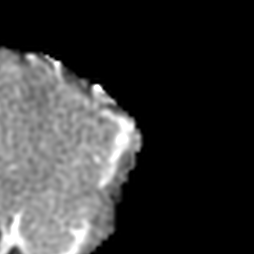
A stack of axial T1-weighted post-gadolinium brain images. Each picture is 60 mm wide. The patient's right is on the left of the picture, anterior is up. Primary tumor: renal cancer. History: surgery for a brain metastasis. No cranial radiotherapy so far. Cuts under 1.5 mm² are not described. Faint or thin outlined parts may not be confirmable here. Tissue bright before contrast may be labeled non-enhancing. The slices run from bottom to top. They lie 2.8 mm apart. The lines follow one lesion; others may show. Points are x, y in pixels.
Slice 1: the lesion has no outline here.
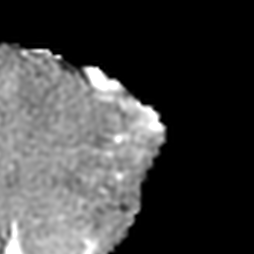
Slice 2: 2 mm, (110, 152).
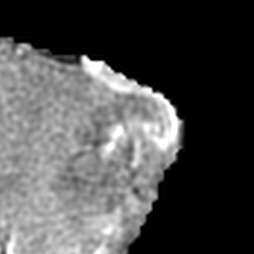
Slice 3: 14 × 6 mm in two parts, parts at (117, 131) and (145, 126).
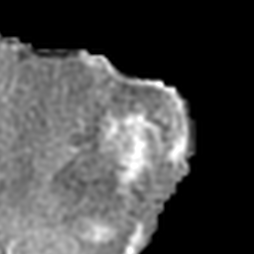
Slice 4: 13 mm long and up to 4 mm thick, (139, 117).
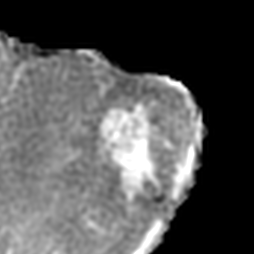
Slice 5: 18 × 6 mm in two parts, parts at (138, 110) and (167, 144).
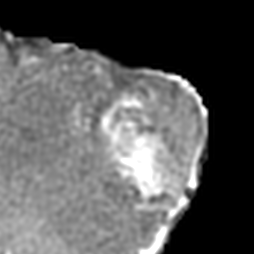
Slice 6: 24 × 13 mm in four parts, largest parts at (77, 109) and (124, 100) and (163, 142).
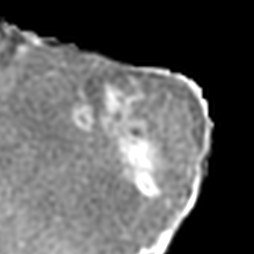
Slice 7: 16 × 9 mm in two parts, parts at (81, 116) and (113, 93).
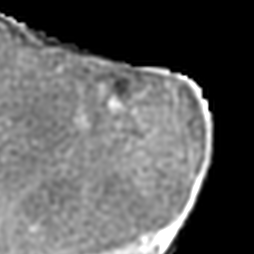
Slice 8: 13 × 5 mm in two parts, parts at (83, 122) and (103, 85).
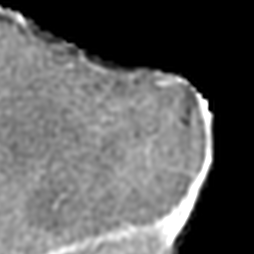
Slice 9: the lesion has no outline here.
{"lesion": "enhancing tissue at the cavity margin in the left cerebellar hemisphere", "size": "24 mm in the axial plane and 20 mm in height, 0.56 mL"}